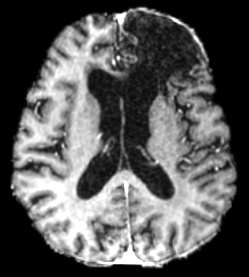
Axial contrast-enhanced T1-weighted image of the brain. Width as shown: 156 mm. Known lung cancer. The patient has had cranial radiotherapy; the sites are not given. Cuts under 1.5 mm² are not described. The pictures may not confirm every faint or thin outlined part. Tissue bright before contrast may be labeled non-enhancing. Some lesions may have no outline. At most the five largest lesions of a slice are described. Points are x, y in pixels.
- There is a thin, surface-based enhancing metastasis over the left frontal region, measuring 16 mm long and up to 3 mm thick. Location in the picture: (194, 35).